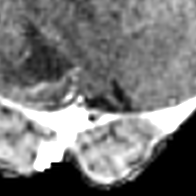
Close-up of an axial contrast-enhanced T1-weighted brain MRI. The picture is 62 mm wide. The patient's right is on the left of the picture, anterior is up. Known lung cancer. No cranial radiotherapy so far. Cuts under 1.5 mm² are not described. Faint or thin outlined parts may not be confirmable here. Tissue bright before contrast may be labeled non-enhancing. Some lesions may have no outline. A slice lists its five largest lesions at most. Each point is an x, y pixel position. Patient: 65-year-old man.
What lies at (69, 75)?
Enhancement along the surgical cavity in the right cerebellar hemisphere measures 22 × 16 mm in three parts.